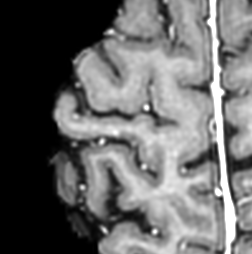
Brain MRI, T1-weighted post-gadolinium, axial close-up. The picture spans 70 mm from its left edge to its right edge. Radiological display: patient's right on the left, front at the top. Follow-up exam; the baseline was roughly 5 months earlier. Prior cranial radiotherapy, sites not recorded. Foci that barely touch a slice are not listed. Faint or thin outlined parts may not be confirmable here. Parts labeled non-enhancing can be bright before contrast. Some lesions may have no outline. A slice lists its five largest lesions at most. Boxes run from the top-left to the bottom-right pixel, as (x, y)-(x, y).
- A metastatic lesion, 2 mm, lies in the right frontoparietal region. In the picture: box (112, 129)-(120, 134).